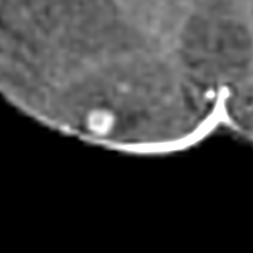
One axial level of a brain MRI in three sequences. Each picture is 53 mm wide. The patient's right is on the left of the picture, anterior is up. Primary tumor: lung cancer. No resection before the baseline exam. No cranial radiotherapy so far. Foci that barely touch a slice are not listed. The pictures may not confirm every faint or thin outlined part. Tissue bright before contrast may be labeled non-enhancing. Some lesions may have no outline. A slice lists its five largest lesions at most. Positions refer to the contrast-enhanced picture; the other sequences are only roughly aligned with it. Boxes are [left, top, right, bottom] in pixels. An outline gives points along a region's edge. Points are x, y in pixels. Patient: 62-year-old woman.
T1-weighted post-gadolinium image.
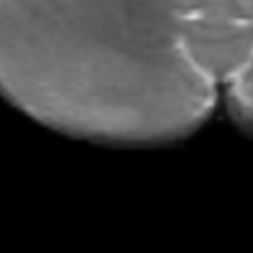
T2-weighted image.
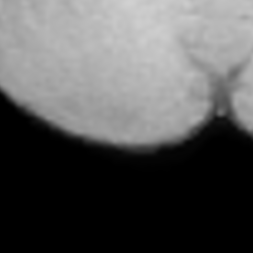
Pre-contrast T1-weighted image.
There is a poorly enhancing lesion in the right posterior fossa, measuring 2 mm. Location in the picture: box [22, 9, 33, 19]. There is an enhancing lesion in the right cerebellar hemisphere, measuring 7 × 6 mm. Edema of 10 × 7 mm is outlined next to it on this slice. In the picture: outline 95,105 113,111 118,124 112,133 97,134 90,129 89,113.